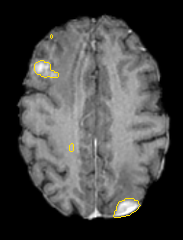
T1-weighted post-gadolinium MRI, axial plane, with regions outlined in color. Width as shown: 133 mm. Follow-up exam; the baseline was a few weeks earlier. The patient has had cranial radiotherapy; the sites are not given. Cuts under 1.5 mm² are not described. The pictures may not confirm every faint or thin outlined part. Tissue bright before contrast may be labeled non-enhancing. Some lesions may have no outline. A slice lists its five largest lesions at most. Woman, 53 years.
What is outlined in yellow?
There is a metastasis in the right frontal lobe, measuring 19 × 11 mm. A faint lesion in the right frontal lobe measures 2 mm. A lesion in the right frontoparietal region measures 5 × 3 mm. Its enhancement is faint at this level. An enhancing metastasis, 21 × 12 mm, lies in the left parieto-occipital region.